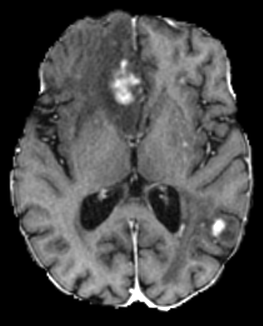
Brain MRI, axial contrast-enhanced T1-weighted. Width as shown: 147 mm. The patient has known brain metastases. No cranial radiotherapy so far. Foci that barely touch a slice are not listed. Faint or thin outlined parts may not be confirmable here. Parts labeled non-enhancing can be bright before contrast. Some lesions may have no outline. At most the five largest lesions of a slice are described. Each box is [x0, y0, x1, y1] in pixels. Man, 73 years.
- Five lesions are outlined on this slice.
- There is an enhancing metastasis in the right cerebral hemisphere, measuring 26 × 18 mm. In the picture: box [109, 60, 140, 105].
- There is a metastasis in the left parietal lobe, measuring 7 × 3 mm. In the picture: box [179, 223, 185, 235].
- A poorly enhancing lesion in the left fronto-insular region measures 4 mm. In the picture: box [180, 77, 184, 84].
- There is an enhancing nodule in the left deep gray matter, measuring 3 mm. In the picture: box [184, 142, 188, 146].
- An enhancing lesion in the left temporoparietal region measures 14 × 10 mm in two parts. Position: parts at box [201, 224, 204, 226] and box [211, 219, 225, 236].